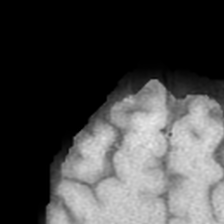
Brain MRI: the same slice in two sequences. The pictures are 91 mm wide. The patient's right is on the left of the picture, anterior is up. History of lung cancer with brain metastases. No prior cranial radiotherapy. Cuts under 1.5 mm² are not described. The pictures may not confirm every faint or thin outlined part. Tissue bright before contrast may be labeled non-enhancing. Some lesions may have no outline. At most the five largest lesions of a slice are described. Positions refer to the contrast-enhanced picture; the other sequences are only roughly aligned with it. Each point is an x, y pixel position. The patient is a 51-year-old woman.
Unenhanced T1-weighted image.
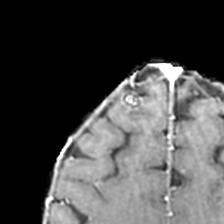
T1-weighted post-gadolinium image.
A faint lesion, 2 mm, lies in the right frontal lobe. In the picture: (97, 183). In the right frontal lobe there is a lesion, 8 × 5 mm in two parts. In the picture: parts at (129, 98) and (140, 99). There is a lesion in the left frontal lobe, measuring 4 mm in the part shown. Location in the picture: (219, 201).